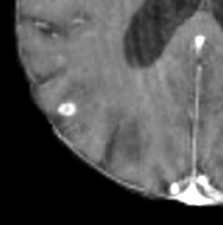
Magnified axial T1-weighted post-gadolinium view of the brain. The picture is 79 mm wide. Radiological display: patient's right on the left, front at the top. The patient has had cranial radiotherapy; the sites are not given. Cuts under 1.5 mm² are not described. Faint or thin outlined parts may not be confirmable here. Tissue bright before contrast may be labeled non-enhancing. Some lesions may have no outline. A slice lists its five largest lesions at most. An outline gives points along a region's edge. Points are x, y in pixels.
An enhancing nodule, 8 × 6 mm, lies in the right parietal lobe. In the picture: outline 64,101 79,104 71,119 57,114 57,105.